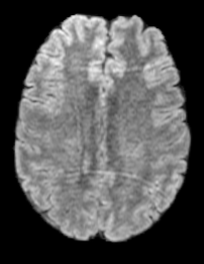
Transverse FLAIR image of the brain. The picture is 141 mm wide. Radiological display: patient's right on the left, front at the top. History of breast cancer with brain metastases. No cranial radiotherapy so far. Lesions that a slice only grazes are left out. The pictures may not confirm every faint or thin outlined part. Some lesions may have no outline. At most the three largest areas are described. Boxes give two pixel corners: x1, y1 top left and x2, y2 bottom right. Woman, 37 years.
Bright signal of 16 × 11 mm, in keeping with edema, lies around a 4 mm lesion in the left frontal lobe. Extent of the bright signal: box x1=141 y1=63 x2=157 y2=85.